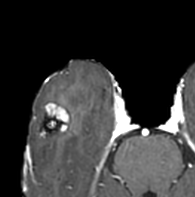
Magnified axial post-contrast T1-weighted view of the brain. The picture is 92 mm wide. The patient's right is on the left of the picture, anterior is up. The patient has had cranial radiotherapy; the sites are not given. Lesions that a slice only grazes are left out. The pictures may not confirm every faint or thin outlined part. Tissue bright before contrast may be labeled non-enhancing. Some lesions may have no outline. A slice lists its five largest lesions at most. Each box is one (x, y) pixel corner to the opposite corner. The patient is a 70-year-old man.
A metastasis, 21 × 16 mm, lies in the right temporal lobe. It has a part labeled non-enhancing. Position: box (40, 104) to (70, 147).